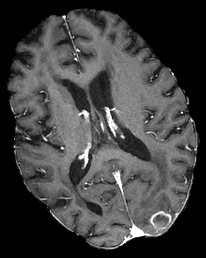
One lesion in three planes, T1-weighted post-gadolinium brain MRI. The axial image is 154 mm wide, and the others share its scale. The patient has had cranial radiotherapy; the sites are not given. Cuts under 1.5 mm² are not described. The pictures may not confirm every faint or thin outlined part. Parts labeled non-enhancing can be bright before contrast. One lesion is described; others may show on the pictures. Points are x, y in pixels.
Axial: 17 × 16 mm, (160, 221).
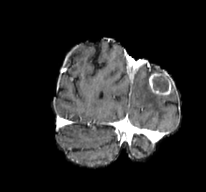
Coronal: 21 × 17 mm, (159, 84).
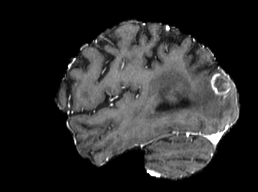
Sagittal: 20 × 15 mm, (220, 84).
{"lesion": "ring-enhancing lesion in the left occipital lobe", "size": "17 × 16 mm axial, 18 mm high, 2.2 mL", "non-enhancing core": "36%"}